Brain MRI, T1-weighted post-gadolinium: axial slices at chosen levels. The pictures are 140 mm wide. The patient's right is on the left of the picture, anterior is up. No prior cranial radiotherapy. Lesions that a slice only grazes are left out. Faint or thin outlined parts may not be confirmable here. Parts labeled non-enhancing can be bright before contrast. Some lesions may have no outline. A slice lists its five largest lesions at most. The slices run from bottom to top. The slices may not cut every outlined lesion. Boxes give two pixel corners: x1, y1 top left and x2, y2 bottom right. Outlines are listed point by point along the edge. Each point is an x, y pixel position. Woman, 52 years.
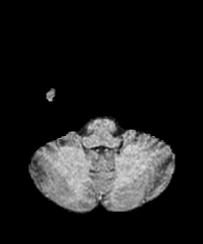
Slice 1: No metastasis recorded here.
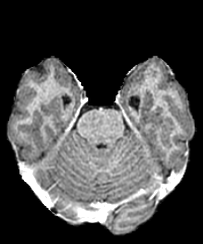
Slice 2: No metastasis recorded here.
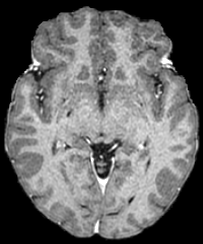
Slice 3: No metastasis is outlined at this level.
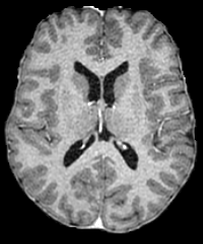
Slice 4: No lesion marked on this slice.
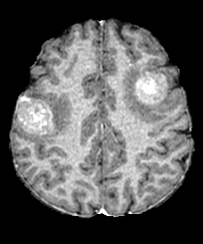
Slice 5: Enhancing mass in the right frontoparietal region, 33 × 25 mm, box x1=16 y1=96 x2=55 y2=136; enhancing lesion in the left frontal lobe, 26 × 24 mm, box x1=136 y1=71 x2=168 y2=107.
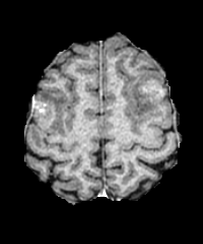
Slice 6: Enhancing lesion in the right frontoparietal region, 21 × 17 mm, box x1=31 y1=99 x2=56 y2=127; enhancing mass in the left frontal lobe, 20 × 17 mm in two parts, parts at box x1=139 y1=78 x2=167 y2=102 and box x1=143 y1=99 x2=145 y2=101.
{"metastases": "2, total 18 mL", "largest by volume": "33 × 25 mm in the right frontoparietal region"}